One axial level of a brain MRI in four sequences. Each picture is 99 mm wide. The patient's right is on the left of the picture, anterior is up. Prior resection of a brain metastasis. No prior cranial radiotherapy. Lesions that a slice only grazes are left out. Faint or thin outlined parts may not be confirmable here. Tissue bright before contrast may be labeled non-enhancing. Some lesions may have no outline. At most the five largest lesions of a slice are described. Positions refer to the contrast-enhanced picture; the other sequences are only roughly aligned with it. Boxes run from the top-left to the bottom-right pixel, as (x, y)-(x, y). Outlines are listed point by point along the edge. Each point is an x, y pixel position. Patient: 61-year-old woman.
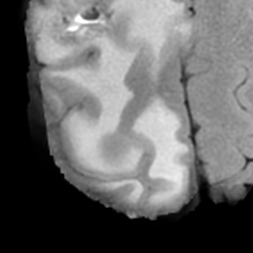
FLAIR image.
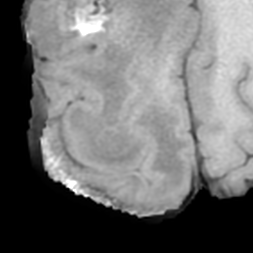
Pre-contrast T1-weighted image.
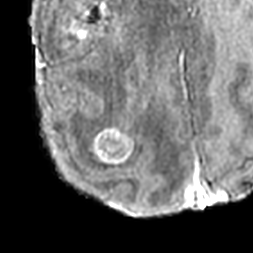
T1-weighted post-gadolinium image.
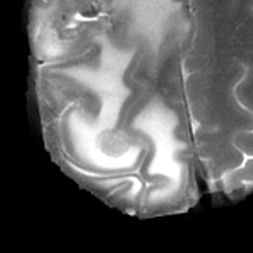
T2-weighted image.
- A resection cavity of 21 × 16 mm lies in the right frontal lobe. T2/FLAIR-bright signal of 93 × 71 mm, edema or treatment change, borders it. Position: outline (94, 0) (102, 0) (99, 8) (109, 16) (109, 20) (104, 23) (104, 30) (95, 34) (89, 34) (85, 39) (68, 24) (64, 32) (59, 30) (57, 26) (57, 9) (60, 7) (65, 18) (69, 11).
- Enhancing tissue at the cavity margin, 7 × 3 mm, lies in the right frontal lobe. The bright signal around the cavity reaches it. Location in the picture: outline (68, 27) (78, 32) (80, 34) (81, 39) (77, 39) (73, 34) (70, 32) (68, 32).
- In the right frontoparietal region there is an enhancing lesion, 18 × 16 mm. The bright signal around the cavity reaches it. Position: outline (105, 127) (120, 127) (134, 138) (134, 157) (123, 166) (99, 162) (89, 149) (95, 134).
- Enhancing tissue at the cavity margin in the right frontal lobe measures 4 mm. The bright signal around the cavity reaches it. Position: box (99, 2)-(107, 12).